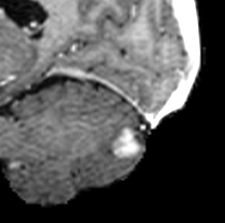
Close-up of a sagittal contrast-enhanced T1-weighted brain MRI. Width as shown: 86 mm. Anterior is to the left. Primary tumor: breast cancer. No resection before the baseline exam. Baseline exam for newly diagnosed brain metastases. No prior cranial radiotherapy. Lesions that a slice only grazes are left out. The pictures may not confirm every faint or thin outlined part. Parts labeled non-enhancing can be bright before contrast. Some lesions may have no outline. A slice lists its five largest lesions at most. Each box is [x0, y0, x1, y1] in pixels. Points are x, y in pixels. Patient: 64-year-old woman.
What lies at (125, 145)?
There is an enhancing metastasis in the left cerebellar hemisphere, measuring 13 × 12 mm.
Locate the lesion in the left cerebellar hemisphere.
Box [111, 129, 140, 159].
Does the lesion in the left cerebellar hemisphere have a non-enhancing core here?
No non-enhancing core is outlined in it.